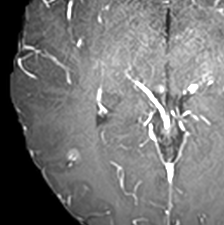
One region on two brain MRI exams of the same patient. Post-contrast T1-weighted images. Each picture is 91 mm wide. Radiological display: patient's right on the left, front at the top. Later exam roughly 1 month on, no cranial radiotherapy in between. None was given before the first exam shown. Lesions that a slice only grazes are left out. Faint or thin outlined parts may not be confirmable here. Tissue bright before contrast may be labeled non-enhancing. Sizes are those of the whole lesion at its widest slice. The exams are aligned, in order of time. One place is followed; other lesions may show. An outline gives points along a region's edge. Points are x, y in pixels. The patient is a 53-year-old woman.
First exam: 6 × 5 mm, 0.06 mL, outline (72, 148) (77, 150) (79, 155) (68, 159) (66, 153).
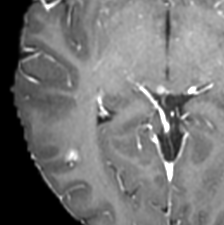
Second exam: 8 × 7 mm, 0.10 mL, outline (69, 147) (77, 148) (81, 156) (79, 162) (76, 160) (64, 162) (65, 151).
Target: a lesion in the right temporo-occipital region. On the second exam, it measures 8 mm against 6 mm before (volume 0.06 to 0.10 mL).